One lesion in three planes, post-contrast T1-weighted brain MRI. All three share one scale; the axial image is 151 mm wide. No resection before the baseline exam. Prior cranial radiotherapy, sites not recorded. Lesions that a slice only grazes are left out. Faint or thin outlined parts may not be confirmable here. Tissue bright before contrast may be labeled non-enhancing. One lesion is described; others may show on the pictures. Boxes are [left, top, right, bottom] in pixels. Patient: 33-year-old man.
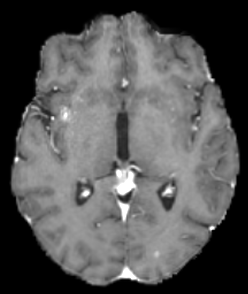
Axial: 5 × 5 mm, faint, box [153, 251, 161, 258].
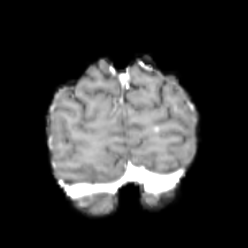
Coronal: 5 mm, box [153, 125, 160, 132].
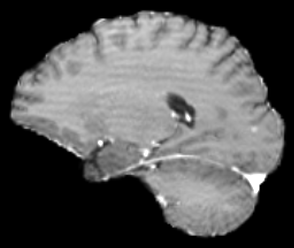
Sagittal: 5 × 5 mm, faint, box [251, 125, 258, 133].
{"lesion": "metastasis in the left parieto-occipital region", "size": "5 × 5 mm axial, 5 mm high, 0.04 mL"}